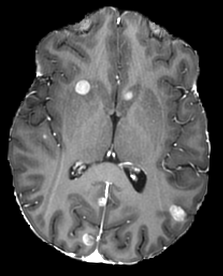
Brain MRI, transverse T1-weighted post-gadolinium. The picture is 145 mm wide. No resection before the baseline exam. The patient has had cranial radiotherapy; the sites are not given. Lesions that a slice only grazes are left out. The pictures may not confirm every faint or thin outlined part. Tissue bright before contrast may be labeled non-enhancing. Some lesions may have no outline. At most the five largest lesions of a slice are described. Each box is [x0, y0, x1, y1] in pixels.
Findings: Six lesions are outlined on this slice. A metastasis in the right deep gray matter measures 12 × 10 mm. Location in the picture: box [75, 79, 91, 95]. There is a metastasis in the right parieto-occipital region, measuring 10 × 8 mm. In the picture: box [83, 233, 94, 246]. In the paramedian parietal region there is an enhancing nodule, 7 × 6 mm. Location in the picture: box [98, 197, 106, 206]. There is an enhancing metastasis in the left cerebral hemisphere, measuring 8 × 7 mm. In the picture: box [122, 91, 133, 101]. There is a metastasis in the left parietal lobe, measuring 13 × 9 mm. Position: box [169, 204, 187, 221].
Impression: Multiple brain metastases.